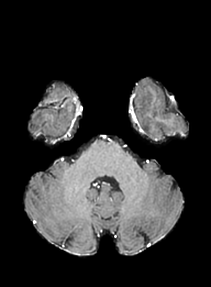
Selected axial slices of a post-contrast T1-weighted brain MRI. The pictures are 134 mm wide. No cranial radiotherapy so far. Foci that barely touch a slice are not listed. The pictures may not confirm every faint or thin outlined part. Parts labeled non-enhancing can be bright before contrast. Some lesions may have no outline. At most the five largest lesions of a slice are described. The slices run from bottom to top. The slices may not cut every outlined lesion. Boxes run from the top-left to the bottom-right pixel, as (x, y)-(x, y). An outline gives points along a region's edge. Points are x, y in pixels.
Slice 1: No metastasis is outlined at this level.
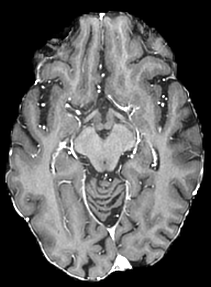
Slice 2: No metastasis recorded here.
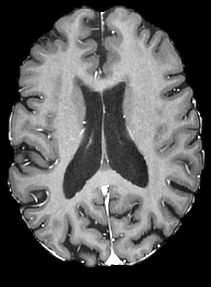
Slice 3: No metastasis recorded here.
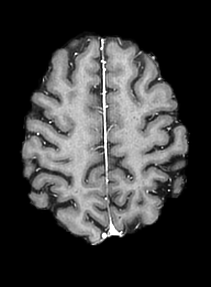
Slice 4: No metastasis recorded here.
- The exam has no outlined metastasis.